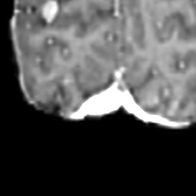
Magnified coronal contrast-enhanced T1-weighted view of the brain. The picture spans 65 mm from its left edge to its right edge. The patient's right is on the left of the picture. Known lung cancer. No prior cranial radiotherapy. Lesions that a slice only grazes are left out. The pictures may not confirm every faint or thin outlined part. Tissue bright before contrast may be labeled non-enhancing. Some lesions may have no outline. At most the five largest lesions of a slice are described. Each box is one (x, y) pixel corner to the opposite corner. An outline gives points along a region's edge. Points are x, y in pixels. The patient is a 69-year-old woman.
Findings: A metastasis, 7 × 6 mm in the part shown, lies in the right parieto-occipital region. Location in the picture: outline 46,0 55,0 59,4 57,16 53,19 42,18 40,8. There is an enhancing nodule near the tentorium on the right, measuring 2 mm. In the picture: box (63, 80) to (69, 86).
Impression: Multiple brain metastases.